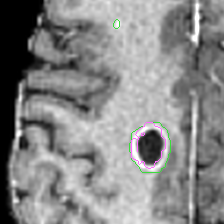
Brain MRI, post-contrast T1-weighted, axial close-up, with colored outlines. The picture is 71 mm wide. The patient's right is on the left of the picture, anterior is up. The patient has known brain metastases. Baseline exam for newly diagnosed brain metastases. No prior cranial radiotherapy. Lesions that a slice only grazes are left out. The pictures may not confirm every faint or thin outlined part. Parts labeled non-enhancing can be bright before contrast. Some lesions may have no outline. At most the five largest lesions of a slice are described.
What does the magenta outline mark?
The non-enhancing core, 14 × 11 mm.
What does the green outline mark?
In the right frontal lobe there is a metastasis, 3 mm. In the right frontoparietal region there is a ring-enhancing lesion, 16 × 13 mm. It enhances as a rim around a non-enhancing center.